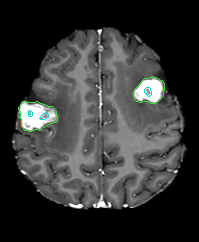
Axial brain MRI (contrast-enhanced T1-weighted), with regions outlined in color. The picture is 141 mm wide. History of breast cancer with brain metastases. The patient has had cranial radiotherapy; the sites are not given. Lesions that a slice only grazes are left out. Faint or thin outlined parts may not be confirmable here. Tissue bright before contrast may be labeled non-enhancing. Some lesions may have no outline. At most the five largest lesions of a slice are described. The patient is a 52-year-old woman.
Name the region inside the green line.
A metastasis, 29 × 22 mm, lies in the right frontoparietal region. It is partly non-enhancing. An enhancing metastasis, 24 × 19 mm, lies in the left frontal lobe. A small part of it does not enhance.
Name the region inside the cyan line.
The non-enhancing core, 6 × 4 mm.